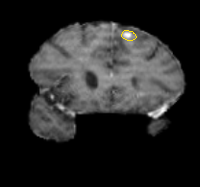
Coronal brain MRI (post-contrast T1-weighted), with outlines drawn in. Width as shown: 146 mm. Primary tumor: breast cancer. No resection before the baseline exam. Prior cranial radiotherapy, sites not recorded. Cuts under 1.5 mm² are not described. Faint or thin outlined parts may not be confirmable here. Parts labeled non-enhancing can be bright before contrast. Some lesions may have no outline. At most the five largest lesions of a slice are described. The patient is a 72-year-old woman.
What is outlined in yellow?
A metastasis in the left frontal lobe measures 10 × 7 mm.